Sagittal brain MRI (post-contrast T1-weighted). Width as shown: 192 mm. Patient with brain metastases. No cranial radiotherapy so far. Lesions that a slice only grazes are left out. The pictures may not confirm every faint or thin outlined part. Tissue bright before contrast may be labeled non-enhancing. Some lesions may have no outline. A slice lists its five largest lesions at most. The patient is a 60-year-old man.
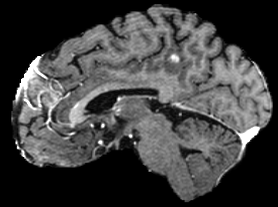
There is a metastasis in the right parietal lobe, measuring 8 × 8 mm.